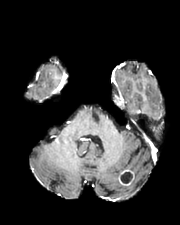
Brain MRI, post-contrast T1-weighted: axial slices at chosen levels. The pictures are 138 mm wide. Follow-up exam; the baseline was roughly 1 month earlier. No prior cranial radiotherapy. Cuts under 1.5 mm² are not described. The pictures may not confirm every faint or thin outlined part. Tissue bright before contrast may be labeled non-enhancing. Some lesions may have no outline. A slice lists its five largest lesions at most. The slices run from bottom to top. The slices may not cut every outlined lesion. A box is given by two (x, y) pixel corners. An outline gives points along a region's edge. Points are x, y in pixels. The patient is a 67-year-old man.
Slice 1: Centrally non-enhancing metastasis in the left cerebellar hemisphere, 15 × 13 mm, (126, 177).
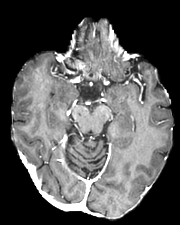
Slice 2: No lesion marked on this slice.
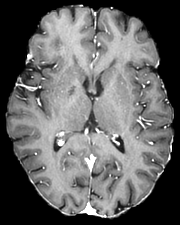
Slice 3: No lesion marked on this slice.
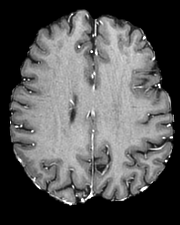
Slice 4: No lesion marked on this slice.
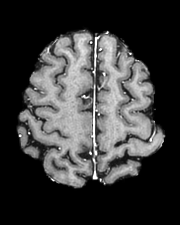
Slice 5: No metastasis is outlined at this level.
- One metastasis of 15 × 13 mm (1.0 mL) lies in the left cerebellar hemisphere.